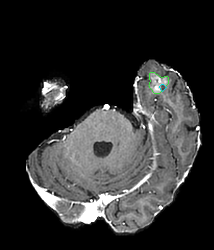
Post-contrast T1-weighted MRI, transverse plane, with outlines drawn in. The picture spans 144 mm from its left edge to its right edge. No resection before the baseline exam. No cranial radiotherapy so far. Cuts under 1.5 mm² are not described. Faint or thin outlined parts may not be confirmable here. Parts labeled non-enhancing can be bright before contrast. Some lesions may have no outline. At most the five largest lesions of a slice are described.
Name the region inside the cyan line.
The non-enhancing core, 4 mm.
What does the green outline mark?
An enhancing lesion, 15 × 14 mm, lies in the left temporal lobe. It is partly non-enhancing.